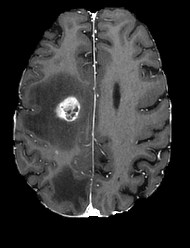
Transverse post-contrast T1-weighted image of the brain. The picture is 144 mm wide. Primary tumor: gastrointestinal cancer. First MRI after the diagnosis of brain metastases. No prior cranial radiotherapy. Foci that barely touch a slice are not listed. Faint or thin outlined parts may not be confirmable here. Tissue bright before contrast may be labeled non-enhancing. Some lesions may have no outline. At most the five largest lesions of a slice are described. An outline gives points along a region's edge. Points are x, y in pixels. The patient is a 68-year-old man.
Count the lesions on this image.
Two: 21 × 19 mm in the right cerebral hemisphere and 4 mm in the right frontoparietal region.
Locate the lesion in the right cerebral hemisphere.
Outline (71, 95) (76, 96) (81, 103) (81, 113) (76, 121) (65, 122) (57, 117) (55, 108) (60, 101).